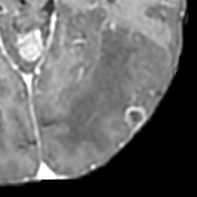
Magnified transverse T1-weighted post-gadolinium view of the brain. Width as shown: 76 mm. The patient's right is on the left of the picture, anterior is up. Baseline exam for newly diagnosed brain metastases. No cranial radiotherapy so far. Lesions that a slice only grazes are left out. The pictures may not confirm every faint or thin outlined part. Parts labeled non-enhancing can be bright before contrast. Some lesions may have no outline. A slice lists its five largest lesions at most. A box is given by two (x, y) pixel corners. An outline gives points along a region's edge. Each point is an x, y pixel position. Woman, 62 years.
- An enhancing metastasis in the posterior fossa, near the midline measures 13 × 12 mm. Position: outline (30, 30) (40, 31) (43, 38) (42, 56) (36, 62) (25, 61) (16, 45) (16, 38).
- There is an enhancing lesion in the left cerebral hemisphere, measuring 2 mm. Position: box (111, 24)-(114, 29).
- An enhancing metastasis in the left occipital lobe measures 10 × 9 mm. It has a non-enhancing center. Position: outline (131, 104) (147, 111) (147, 122) (138, 131) (125, 123) (125, 111).